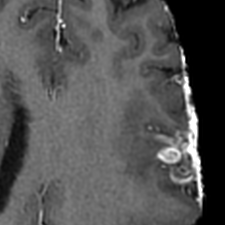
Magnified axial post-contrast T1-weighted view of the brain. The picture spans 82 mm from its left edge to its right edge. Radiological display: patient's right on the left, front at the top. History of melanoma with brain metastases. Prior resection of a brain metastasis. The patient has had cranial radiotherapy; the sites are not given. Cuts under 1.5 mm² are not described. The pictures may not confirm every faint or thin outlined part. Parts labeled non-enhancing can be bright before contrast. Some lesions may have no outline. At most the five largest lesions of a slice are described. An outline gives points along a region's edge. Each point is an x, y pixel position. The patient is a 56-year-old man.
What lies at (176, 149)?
In the left frontal lobe there is enhancing tissue at the cavity margin, 21 mm long and up to 8 mm thick.
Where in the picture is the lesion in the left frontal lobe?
Outline 176,131 189,131 195,142 195,155 188,156 176,165 187,166 192,171 192,182 182,185 170,179 169,171 173,167 156,159 157,151 165,145 156,136 174,138.
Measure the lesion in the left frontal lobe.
About 21 mm long and up to 8 mm thick.